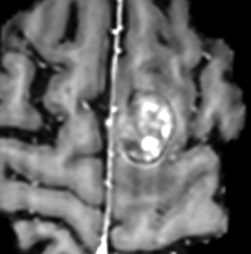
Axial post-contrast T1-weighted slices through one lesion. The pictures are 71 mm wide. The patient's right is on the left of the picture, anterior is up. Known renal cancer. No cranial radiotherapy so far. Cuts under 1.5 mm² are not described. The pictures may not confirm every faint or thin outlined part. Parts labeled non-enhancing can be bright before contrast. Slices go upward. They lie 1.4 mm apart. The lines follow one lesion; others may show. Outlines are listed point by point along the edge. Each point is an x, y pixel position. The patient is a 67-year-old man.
Slice 1: the lesion has no outline here.
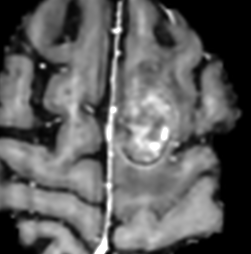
Slice 2: 12 mm from end to end in three parts, parts at outline 149,121 152,122 151,130 141,139 133,139 127,126 and outline 130,100 133,100 134,101 134,105 129,105 128,104 and outline 133,106 140,108 136,116 131,114.
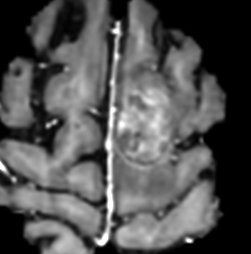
Slice 3: 16 mm from end to end in two parts, parts at outline 123,100 150,118 161,115 161,139 139,132 129,134 128,130 117,133 and outline 136,89 140,89 142,91 142,94 148,98 146,102 143,101 142,97 140,95 135,95 134,92.
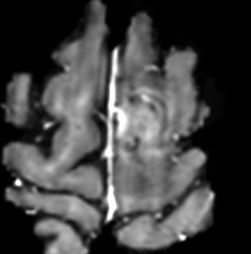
Slice 4: 17 mm from end to end in two parts, parts at outline 123,100 130,105 147,104 159,123 159,135 146,141 137,136 131,142 118,139 117,106 and outline 144,85 147,87 145,93 149,96 148,103 145,103 139,95 132,93 135,88.
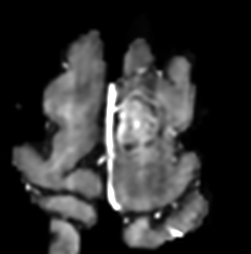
Slice 5: 19 × 12 mm, outline 135,88 141,88 144,94 140,100 142,110 153,117 158,127 144,148 133,153 139,144 137,142 127,142 122,148 117,146 117,126 121,119 120,103.
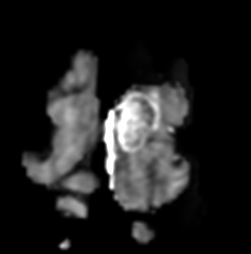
Slice 6: 18 × 12 mm, outline 133,90 140,90 158,104 159,126 152,129 154,110 143,101 140,104 140,116 146,123 147,138 141,149 129,152 117,145 117,121 121,111 120,103.
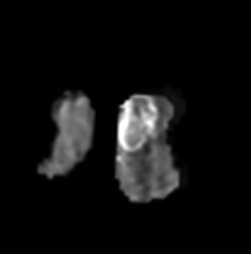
Slice 7: 17 × 12 mm, outline 130,95 151,95 157,109 154,131 139,149 117,143 117,116.
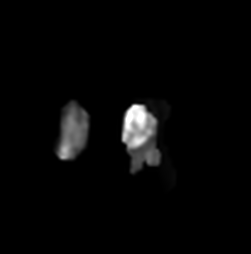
Slice 8: 13 × 9 mm, outline 132,103 144,105 154,123 149,139 138,148 128,149 122,141 122,123 125,110.
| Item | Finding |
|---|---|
| Lesion | plaque-like enhancing deposit over the left frontal region |
| Size | 19 mm in the axial plane and 10 mm in height, 1.0 mL |